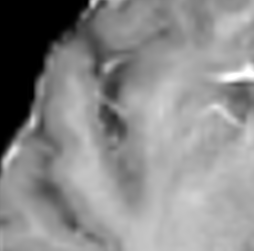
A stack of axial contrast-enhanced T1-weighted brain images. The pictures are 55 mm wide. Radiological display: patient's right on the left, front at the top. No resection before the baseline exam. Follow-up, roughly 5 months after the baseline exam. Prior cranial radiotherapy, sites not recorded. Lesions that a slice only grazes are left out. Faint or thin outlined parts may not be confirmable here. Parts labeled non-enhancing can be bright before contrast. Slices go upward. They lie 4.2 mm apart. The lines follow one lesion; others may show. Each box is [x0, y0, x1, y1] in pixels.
Slice 1: the lesion has no outline here.
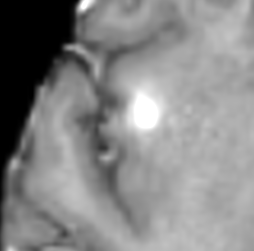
Slice 2: 13 × 11 mm, with a part labeled non-enhancing, box [127, 82, 176, 137].
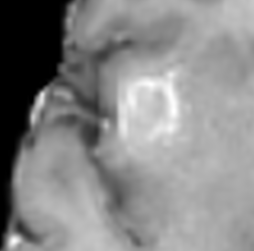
Slice 3: 23 × 16 mm, with a part labeled non-enhancing, box [117, 63, 182, 160].
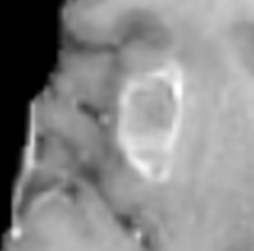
Slice 4: 26 × 16 mm, with a part labeled non-enhancing, box [117, 63, 186, 182].
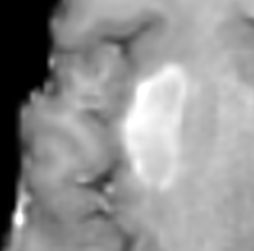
Slice 5: 29 × 15 mm, with a part labeled non-enhancing, box [121, 63, 195, 192].
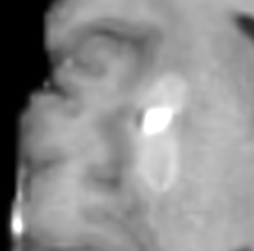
Slice 6: 26 × 12 mm, with a part labeled non-enhancing, box [137, 73, 192, 192].
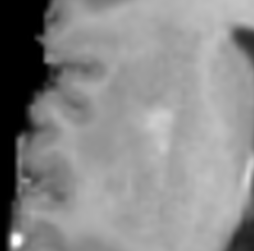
Slice 7: 11 × 7 mm, faint, box [143, 108, 173, 157].
- The images show a metastasis in the right cerebral hemisphere.
- Overall size: 29 × 15 mm axially, 24 mm craniocaudally; volume 5.0 mL.
- The part labeled non-enhancing makes up 50% of its volume.